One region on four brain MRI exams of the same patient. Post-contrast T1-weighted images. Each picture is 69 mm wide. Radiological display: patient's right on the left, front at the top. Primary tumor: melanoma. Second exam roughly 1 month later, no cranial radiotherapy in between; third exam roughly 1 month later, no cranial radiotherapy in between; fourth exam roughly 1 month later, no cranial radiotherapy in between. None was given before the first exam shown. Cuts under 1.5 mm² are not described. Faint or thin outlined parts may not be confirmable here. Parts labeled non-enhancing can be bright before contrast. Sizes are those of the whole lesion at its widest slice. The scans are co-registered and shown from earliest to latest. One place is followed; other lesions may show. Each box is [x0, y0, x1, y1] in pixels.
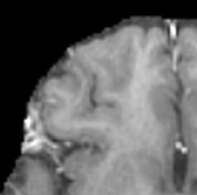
First exam: no lesion outlined at this place.
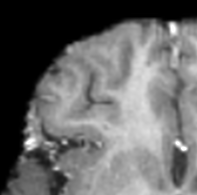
Second exam: no lesion outlined at this place.
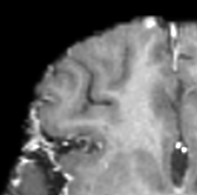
Third exam: 5 × 5 mm, 0.03 mL, box [142, 15, 156, 28].
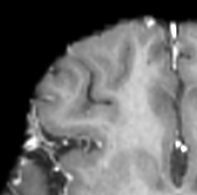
Fourth exam: 5 mm, 0.02 mL, box [144, 15, 156, 26].
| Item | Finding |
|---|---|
| Lesion | metastasis at the surface of the right frontal lobe |
| Second exam | has no outline yet |
| Third exam | has newly appeared (5 mm) |
| Fourth exam | measures 5 mm, previously 5 mm (volume 0.03 to 0.02 mL) |